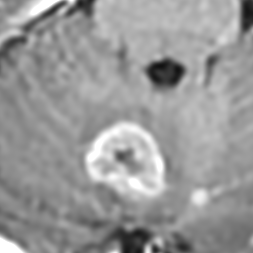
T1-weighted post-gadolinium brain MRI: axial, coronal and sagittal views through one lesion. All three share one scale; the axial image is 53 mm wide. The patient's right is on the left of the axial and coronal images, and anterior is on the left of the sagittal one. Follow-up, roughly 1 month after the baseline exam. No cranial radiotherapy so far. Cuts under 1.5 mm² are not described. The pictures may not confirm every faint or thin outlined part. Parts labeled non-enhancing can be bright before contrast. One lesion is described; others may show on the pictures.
Axial: 19 × 16 mm.
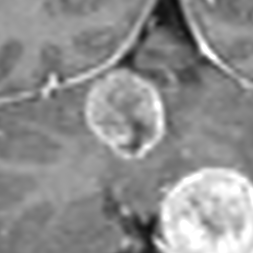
Coronal: 21 × 18 mm.
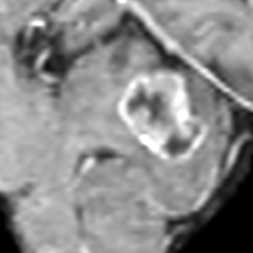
Sagittal: 22 × 16 mm.
- The images show an enhancing metastasis in the right cerebellar hemisphere.
- It measures 19 × 16 mm in the axial plane and 20 mm in total height, with a volume of 2.8 mL.
- About 15% of the lesion does not enhance.